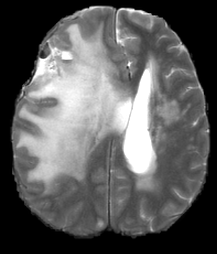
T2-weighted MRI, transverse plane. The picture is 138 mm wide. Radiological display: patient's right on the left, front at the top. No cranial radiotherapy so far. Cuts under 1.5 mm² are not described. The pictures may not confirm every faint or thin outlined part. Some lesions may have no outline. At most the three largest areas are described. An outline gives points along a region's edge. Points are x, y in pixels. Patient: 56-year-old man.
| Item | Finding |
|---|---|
| Edema 1 | 113 × 57 mm in the right fronto-insular region; (81, 90) |
| Edema 2 | 15 × 6 mm; outline 90,12 105,13 102,17 97,18 93,21 83,22 83,15 |
| Edema 3 | 9 × 8 mm; outline 123,220 133,222 133,227 131,230 123,230 120,227 120,223 |